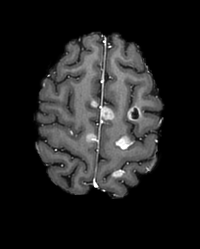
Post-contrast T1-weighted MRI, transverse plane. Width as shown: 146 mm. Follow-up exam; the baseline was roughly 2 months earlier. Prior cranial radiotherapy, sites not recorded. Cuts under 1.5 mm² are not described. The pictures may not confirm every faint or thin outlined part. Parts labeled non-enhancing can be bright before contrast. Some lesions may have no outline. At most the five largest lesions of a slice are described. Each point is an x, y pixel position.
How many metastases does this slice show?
Seven.
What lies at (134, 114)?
There is an enhancing metastasis in the left frontal lobe, measuring 12 × 11 mm. It is ring-enhancing.